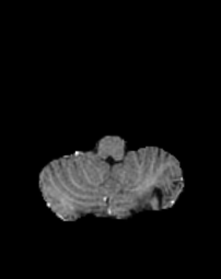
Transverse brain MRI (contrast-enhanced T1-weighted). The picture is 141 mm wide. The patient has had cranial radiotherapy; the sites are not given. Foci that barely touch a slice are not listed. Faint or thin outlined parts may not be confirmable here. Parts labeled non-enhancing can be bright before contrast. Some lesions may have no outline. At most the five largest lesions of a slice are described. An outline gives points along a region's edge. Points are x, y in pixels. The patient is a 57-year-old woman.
Postoperative cavity in the right posterior fossa, 12 × 10 mm. Position: parts at outline 89,212 97,220 96,227 86,228 82,226 81,217 and outline 136,212 145,213 146,218 141,222 135,222 133,216. A resection cavity of 14 × 8 mm lies in the left cerebellar hemisphere. Position: outline 155,187 161,188 163,192 162,207 159,209 159,203 154,198 152,198 152,193.